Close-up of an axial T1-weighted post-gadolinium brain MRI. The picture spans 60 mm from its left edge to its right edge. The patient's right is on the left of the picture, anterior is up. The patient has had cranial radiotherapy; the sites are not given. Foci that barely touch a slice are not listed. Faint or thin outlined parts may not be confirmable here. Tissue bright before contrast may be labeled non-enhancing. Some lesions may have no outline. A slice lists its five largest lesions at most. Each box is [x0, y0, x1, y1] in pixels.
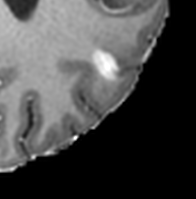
In the left parietal lobe there is an enhancing lesion, 11 × 7 mm. In the picture: box [93, 49, 119, 79].